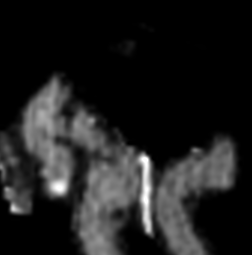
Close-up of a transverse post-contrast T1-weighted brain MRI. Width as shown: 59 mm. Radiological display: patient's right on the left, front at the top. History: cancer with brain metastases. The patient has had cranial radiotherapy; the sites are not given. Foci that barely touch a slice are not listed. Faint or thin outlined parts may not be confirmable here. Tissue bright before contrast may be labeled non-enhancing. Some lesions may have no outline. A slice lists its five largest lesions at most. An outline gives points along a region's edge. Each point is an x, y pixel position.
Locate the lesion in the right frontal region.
Outline 52,178 63,178 67,181 68,189 63,195 56,196 50,192 47,182.
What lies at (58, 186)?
In the right frontal region there is an enhancing lesion, 5 × 4 mm.